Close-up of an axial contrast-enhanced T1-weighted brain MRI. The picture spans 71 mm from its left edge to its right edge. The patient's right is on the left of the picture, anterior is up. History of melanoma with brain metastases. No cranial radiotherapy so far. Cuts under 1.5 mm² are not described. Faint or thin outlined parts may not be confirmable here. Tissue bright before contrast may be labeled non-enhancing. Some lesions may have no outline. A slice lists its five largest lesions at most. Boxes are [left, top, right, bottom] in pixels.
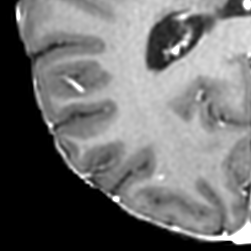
A metastasis, 2 mm, lies in the right parieto-occipital region. Position: box [157, 175, 164, 181].